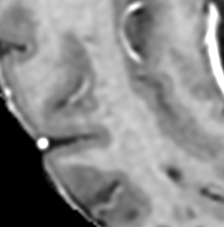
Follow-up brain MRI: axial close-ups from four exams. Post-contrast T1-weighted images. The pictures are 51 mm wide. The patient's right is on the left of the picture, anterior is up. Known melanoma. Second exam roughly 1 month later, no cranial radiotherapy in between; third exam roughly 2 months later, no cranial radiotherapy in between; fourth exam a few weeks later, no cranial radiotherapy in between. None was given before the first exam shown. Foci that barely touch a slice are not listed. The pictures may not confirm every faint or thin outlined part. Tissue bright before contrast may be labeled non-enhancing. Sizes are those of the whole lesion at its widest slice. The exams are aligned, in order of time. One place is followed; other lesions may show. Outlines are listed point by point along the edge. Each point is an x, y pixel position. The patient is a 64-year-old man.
First exam: no lesion outlined at this place.
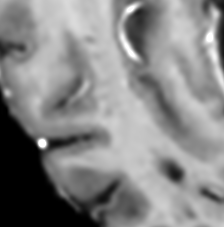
Second exam: no lesion outlined at this place.
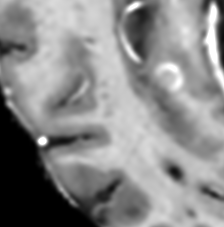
Third exam: 9 × 6 mm, 0.16 mL, outline (162, 60) (179, 64) (186, 80) (179, 90) (167, 90) (152, 74) (152, 67).
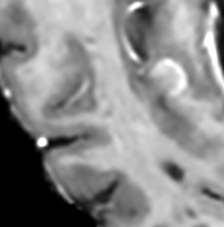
Fourth exam: 10 × 8 mm, 0.25 mL, outline (165, 57) (184, 66) (189, 75) (185, 93) (178, 97) (170, 96) (156, 79) (149, 77) (149, 70).
- Target: a metastasis in the right occipital lobe.
- On the second exam, it has no outline yet.
- On the third exam, it was not there before and measures 9 mm.
- On the fourth exam, it measures 10 mm, previously 9 mm (volume 0.16 to 0.25 mL).